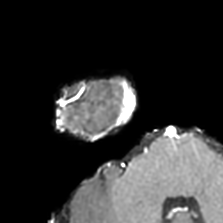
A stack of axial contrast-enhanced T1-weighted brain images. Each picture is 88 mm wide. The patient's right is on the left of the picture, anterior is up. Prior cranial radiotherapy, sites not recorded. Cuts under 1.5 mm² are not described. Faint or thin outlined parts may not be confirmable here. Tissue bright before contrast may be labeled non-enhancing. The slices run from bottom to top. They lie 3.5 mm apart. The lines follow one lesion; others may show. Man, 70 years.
Slice 1: the lesion has no outline here.
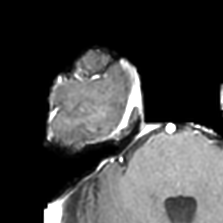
Slice 2: 5 × 5 mm, with a part labeled non-enhancing.
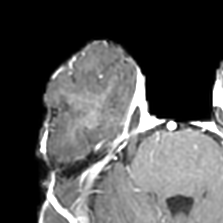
Slice 3: 16 × 12 mm in three parts, with a part labeled non-enhancing.
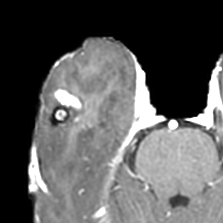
Slice 4: 22 × 14 mm, with a part labeled non-enhancing.
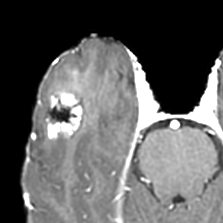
Slice 5: 21 × 16 mm, with a part labeled non-enhancing.
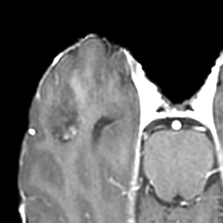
Slice 6: 14 × 8 mm, with a part labeled non-enhancing.
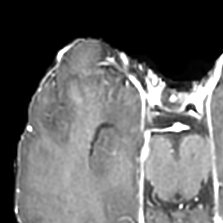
Slice 7: the lesion has no outline here.
Findings: There is a metastasis in the right temporal lobe. It measures 22 × 14 mm in the axial plane and 16 mm in total height, with a volume of 2.0 mL. The part labeled non-enhancing makes up 98% of its volume.